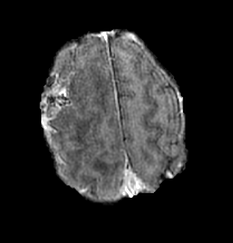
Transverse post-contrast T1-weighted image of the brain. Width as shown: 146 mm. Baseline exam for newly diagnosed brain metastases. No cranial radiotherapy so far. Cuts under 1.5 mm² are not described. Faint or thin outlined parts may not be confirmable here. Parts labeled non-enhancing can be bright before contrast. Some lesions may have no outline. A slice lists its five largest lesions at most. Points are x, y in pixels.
- Postoperative cavity in the right frontal lobe, 22 × 15 mm. Position: (61, 95).
- Enhancement along the surgical cavity, 19 × 6 mm in three parts, lies in the right frontal lobe. Location in the picture: parts at (49, 118) and (56, 110) and (70, 103).
- In the right frontal lobe there is enhancing tissue at the cavity margin, 12 × 4 mm in two parts. Location in the picture: parts at (63, 89) and (67, 77).